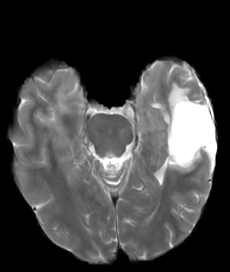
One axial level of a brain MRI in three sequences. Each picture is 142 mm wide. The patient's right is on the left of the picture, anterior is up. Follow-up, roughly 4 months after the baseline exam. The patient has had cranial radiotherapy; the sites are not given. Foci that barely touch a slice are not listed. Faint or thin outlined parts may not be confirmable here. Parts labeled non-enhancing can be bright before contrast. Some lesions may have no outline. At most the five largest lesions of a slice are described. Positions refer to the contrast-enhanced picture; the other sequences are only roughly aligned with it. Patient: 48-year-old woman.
T2-weighted image.
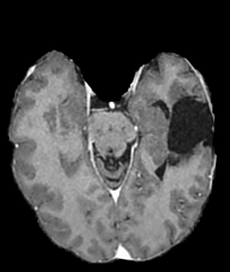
Contrast-enhanced T1-weighted image.
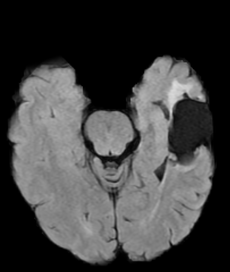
T2 FLAIR image.
Findings: A resection cavity of 46 × 30 mm lies in the left temporal lobe. T2/FLAIR-bright signal of 24 × 15 mm, edema or treatment change, borders it.
Impression: Surgical cavity.